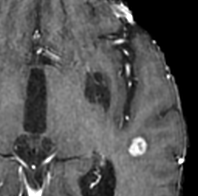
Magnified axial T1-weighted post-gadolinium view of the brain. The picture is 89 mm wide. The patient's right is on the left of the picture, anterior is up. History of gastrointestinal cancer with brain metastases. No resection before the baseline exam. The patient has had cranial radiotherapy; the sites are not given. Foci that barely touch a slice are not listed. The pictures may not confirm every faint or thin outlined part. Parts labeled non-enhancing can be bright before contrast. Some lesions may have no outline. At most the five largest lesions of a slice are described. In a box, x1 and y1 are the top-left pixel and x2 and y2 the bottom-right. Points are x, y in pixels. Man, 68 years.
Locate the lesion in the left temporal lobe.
Box x1=128 y1=136 x2=147 y2=158.
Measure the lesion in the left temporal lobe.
About 11 × 8 mm.
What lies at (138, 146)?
An enhancing metastasis, 11 × 8 mm, lies in the left temporal lobe.